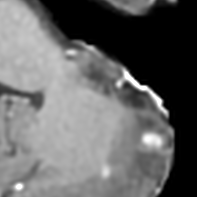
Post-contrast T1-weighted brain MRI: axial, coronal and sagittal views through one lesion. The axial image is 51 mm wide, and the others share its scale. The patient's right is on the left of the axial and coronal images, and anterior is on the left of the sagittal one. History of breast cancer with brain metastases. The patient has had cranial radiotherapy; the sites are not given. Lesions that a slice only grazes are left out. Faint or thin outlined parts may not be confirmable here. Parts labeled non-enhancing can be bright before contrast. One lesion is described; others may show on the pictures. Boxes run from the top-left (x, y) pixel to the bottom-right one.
Axial: 6 × 5 mm, box (142, 131) to (164, 150).
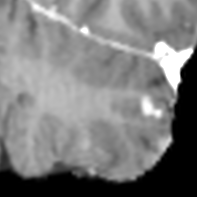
Coronal: 7 × 5 mm, box (139, 94) to (164, 118).
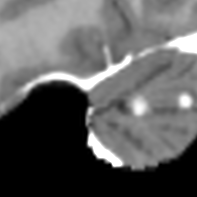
Sagittal: 6 × 6 mm, box (129, 94) to (150, 118).
{"lesion": "enhancing metastasis in the left cerebellar hemisphere", "size": "6 × 5 mm axial, 6 mm high, 0.07 mL"}